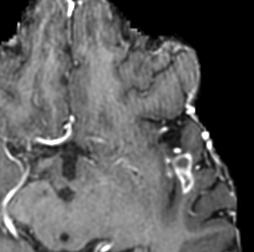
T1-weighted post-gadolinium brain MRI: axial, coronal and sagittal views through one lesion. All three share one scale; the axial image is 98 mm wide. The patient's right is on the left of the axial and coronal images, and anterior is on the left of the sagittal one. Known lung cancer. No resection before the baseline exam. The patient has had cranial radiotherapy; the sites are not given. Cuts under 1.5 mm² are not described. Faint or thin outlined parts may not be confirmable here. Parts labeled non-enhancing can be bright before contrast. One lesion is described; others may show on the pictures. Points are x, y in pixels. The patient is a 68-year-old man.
Axial: 17 × 10 mm, (182, 165).
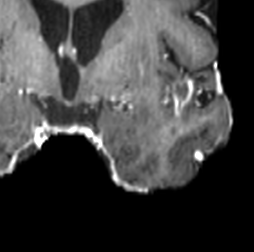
Coronal: 17 mm long and up to 6 mm thick, (184, 94).
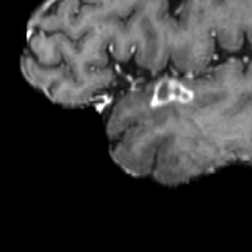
Sagittal: 18 × 13 mm, (168, 90).
Findings: The images show enhancing tissue at the cavity margin in the left temporo-insular region. It extends over 17 mm in the axial plane and 15 mm in height; volume 0.85 mL. The non-enhancing core makes up 10% of its volume.